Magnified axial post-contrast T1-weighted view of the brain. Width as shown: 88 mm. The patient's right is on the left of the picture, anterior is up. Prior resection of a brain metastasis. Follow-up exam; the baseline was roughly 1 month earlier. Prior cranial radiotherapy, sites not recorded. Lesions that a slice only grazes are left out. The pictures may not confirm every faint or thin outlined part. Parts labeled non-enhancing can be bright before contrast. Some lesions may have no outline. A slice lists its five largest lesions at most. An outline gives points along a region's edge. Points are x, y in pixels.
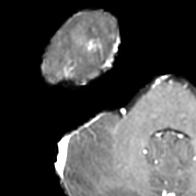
There is an enhancing lesion in the right temporal lobe, measuring 9 × 8 mm. Location in the picture: outline (90, 37) (99, 37) (99, 40) (102, 43) (102, 48) (96, 53) (88, 53) (86, 51) (85, 42).